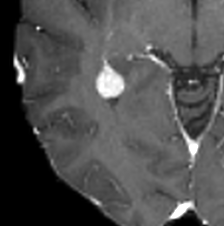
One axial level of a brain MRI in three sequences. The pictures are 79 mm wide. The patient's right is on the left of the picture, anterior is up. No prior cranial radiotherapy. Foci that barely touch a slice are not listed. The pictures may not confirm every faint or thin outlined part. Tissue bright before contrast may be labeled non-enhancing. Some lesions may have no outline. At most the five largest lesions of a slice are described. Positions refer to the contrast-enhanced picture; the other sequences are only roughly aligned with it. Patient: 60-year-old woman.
T1-weighted post-gadolinium image.
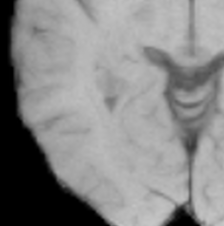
Unenhanced T1-weighted image.
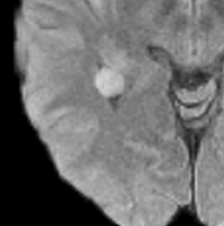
T2 FLAIR image.
Findings: In the right cerebral hemisphere there is a metastasis, 13 × 11 mm.
Impression: Enhancing metastasis in the right cerebral hemisphere.